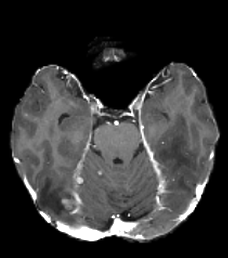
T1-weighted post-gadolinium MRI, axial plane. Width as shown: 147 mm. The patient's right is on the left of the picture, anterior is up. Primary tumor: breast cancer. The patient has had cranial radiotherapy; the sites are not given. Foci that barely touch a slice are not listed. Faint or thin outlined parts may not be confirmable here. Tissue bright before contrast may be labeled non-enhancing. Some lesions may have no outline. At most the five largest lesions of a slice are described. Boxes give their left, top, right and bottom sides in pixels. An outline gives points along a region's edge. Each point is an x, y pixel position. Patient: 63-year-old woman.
- Five lesions are outlined on this slice.
- In the right temporal lobe there is a metastasis, 2 mm. Position: box left=25, top=113, right=27, bottom=116.
- An enhancing metastasis in the right temporo-occipital region measures 9 × 7 mm. In the picture: outline (63, 198) (69, 198) (74, 201) (72, 209) (66, 209) (63, 206) (62, 204).
- Near the tentorium on the right there is a metastasis, 4 mm. In the picture: box left=77, top=178, right=83, bottom=184.
- There is an enhancing metastasis in the right medial cerebellum, measuring 3 mm. Location in the picture: box left=97, top=171, right=102, bottom=174.
- There is an enhancing metastasis near the tentorium on the left, measuring 6 × 4 mm. Location in the picture: outline (136, 235) (142, 235) (144, 236) (144, 239) (135, 239).